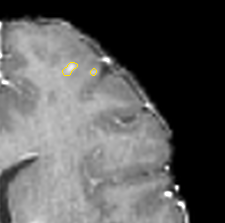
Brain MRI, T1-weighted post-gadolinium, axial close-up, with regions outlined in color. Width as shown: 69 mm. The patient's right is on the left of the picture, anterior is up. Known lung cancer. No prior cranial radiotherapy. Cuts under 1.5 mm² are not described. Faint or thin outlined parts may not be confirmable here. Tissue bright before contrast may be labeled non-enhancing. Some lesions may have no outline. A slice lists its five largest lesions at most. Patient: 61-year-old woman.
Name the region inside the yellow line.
In the left frontal lobe there is an enhancing metastasis, 5 × 3 mm. There is an enhancing metastasis in the left frontal lobe, measuring 2 mm.